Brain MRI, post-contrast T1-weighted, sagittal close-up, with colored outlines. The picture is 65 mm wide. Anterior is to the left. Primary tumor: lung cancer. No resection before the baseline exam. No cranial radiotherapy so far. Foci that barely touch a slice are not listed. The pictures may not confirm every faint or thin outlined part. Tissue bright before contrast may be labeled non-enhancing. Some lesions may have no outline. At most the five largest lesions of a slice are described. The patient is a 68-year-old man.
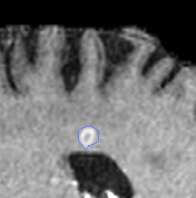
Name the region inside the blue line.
There is a metastasis in the left frontoparietal region, measuring 8 × 7 mm.